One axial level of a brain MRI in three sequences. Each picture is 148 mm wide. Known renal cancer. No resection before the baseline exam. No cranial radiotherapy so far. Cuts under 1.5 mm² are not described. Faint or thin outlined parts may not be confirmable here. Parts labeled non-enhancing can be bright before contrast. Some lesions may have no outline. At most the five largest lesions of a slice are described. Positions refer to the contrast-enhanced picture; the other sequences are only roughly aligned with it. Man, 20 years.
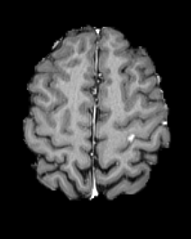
Contrast-enhanced T1-weighted image.
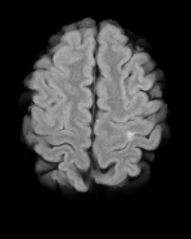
T2 FLAIR image.
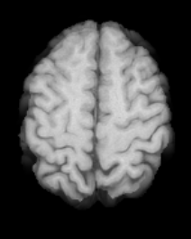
Unenhanced T1-weighted image.
Findings: A metastasis, 8 × 6 mm, lies in the left frontoparietal region. Edema of 8 × 5 mm is outlined next to it on this slice.
Impression: Metastasis in the left frontoparietal region.